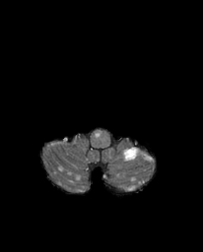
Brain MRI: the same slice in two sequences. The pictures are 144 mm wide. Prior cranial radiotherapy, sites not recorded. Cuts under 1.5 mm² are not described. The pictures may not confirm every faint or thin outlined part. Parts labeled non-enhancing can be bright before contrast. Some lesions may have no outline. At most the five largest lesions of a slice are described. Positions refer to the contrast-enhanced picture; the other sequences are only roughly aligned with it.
T1-weighted post-gadolinium image.
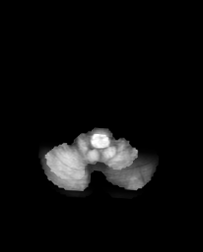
Unenhanced T1-weighted image.
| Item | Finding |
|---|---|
| Outlined lesions | 9 |
| Lesion 1 | enhancing metastasis in the right cerebellar hemisphere, 4 mm |
| Lesion 2 | enhancing nodule in the right cerebellar hemisphere, 4 mm |
| Lesion 3 | enhancing nodule in the brainstem, 4 mm |
| Lesion 4 | metastasis in the left cerebellar hemisphere, 12 × 10 mm |
| Lesion 5 | enhancing nodule in the left cerebellar hemisphere, 6 × 3 mm |